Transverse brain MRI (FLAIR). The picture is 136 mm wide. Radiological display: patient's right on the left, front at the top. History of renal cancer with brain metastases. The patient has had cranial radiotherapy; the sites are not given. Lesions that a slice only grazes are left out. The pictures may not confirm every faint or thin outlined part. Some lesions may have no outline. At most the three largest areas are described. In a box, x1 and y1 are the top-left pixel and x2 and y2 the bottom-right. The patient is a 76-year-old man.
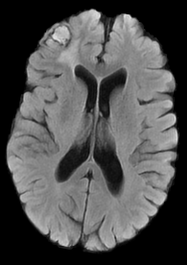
Findings: Bright signal of 22 × 19 mm, edema or treatment change, borders a 21 × 17 mm lesion in the right frontal lobe. Extent of the bright signal: box x1=57 y1=39 x2=79 y2=67.
Impression: Perilesional edema or treatment change.